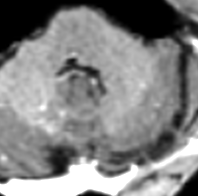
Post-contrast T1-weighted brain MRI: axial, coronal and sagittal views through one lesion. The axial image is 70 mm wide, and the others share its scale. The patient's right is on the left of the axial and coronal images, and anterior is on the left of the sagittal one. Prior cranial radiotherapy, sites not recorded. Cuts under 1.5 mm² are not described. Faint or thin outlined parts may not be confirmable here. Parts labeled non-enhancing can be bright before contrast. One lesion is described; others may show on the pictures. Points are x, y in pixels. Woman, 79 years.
Axial: 5 × 2 mm, faint, (68, 56).
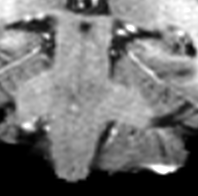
Coronal: 4 mm, faint, (74, 107).
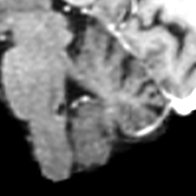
Sagittal: 2 mm, faint, (54, 106).
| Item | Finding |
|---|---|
| Lesion | enhancing tissue at the cavity margin in the brainstem |
| Size | 5 mm in the axial plane and 3 mm in height, 0.01 mL |